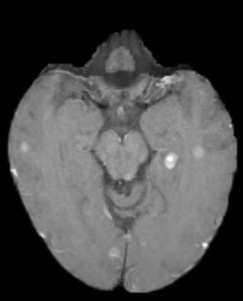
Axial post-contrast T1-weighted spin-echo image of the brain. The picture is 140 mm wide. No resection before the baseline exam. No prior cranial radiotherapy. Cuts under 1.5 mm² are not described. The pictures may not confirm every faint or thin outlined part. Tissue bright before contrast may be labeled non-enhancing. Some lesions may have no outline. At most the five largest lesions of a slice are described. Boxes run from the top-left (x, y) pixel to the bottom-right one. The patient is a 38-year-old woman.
- In the right temporal lobe there is a lesion, 7 × 5 mm. It barely stands out from the surrounding brain here. Position: box (22, 143) to (29, 154).
- A faint lesion near the tentorium on the right measures 4 mm. Location in the picture: box (113, 249) to (118, 256).
- An enhancing lesion in the left cerebral hemisphere measures 10 × 8 mm. Position: box (164, 154) to (178, 170).